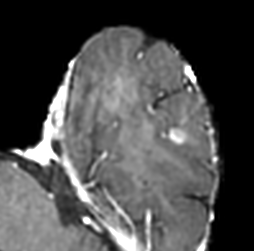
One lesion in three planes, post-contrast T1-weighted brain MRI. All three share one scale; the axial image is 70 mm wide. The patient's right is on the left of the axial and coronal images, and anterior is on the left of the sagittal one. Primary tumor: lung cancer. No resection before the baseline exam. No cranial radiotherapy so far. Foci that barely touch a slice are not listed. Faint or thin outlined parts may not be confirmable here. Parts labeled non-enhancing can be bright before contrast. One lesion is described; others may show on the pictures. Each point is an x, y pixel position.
Axial: 6 × 5 mm, (178, 136).
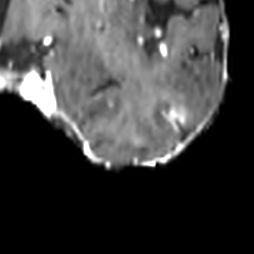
Coronal: 6 × 6 mm, (178, 113).
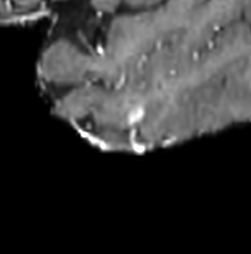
Sagittal: 6 × 4 mm, (137, 114).
There is an enhancing lesion in the left temporal lobe. Overall size: 6 × 5 mm axially, 6 mm craniocaudally; volume 0.08 mL.